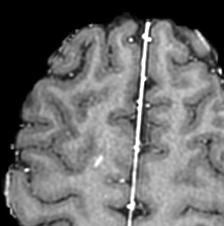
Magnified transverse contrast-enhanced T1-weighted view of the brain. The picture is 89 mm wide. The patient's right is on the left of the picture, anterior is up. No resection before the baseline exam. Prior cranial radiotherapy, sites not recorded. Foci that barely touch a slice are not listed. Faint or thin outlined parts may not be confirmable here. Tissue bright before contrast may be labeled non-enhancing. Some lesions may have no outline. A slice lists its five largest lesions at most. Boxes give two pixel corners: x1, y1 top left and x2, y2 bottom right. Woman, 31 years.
Findings: An enhancing metastasis in the right frontal lobe measures 6 × 3 mm. Location in the picture: box x1=95 y1=154 x2=104 y2=167.
Impression: Enhancing metastasis in the right frontal lobe.